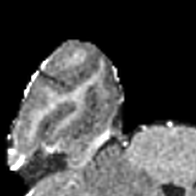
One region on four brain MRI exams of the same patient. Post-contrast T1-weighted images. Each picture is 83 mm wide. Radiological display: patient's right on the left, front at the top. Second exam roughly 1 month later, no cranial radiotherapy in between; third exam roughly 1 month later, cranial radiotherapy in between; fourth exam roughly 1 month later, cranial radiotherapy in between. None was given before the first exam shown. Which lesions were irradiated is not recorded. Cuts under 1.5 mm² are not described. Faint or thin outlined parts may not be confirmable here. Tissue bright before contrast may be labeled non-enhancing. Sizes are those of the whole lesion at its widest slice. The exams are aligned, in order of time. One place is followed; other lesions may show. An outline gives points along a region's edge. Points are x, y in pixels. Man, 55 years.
First exam: no lesion outlined at this place.
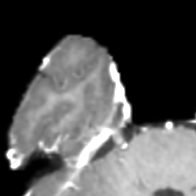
Second exam: 6 × 4 mm, 0.04 mL, faint, outline 117,132 123,136 122,144 116,144 112,141.
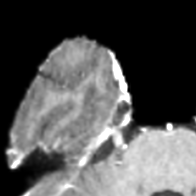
Third exam: 8 × 6 mm, 0.06 mL, outline 117,131 121,131 124,137 124,144 120,147 112,139.
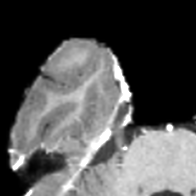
Fourth exam: no lesion outlined at this place.
A lesion on the right is followed. On the second exam, it has newly appeared (6 mm). On the third exam, it is larger: 8 mm, previously 6 mm (volume 0.04 to 0.06 mL). On the fourth exam, it has no outline now; it measured 8 mm.